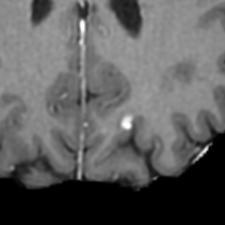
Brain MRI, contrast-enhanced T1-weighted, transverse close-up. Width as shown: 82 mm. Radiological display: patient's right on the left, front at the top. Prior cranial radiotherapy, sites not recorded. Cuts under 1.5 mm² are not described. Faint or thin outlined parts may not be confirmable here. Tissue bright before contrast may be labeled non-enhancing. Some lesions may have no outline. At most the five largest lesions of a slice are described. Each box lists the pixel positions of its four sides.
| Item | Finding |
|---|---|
| Lesion 1 | enhancing metastasis in the left parietal lobe, 7 × 6 mm; box left=120, top=113, right=134, bottom=132 |